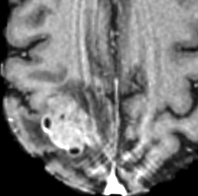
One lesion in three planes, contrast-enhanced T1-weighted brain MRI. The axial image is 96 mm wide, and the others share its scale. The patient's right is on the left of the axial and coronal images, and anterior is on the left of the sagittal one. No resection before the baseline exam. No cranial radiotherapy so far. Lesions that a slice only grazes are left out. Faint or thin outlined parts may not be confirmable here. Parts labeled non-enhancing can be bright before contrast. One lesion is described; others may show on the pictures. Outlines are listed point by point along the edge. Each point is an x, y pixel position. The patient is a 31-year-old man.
Axial: 32 × 23 mm, outline 60,94 87,111 102,135 98,145 85,148 78,159 52,144 39,128 48,100.
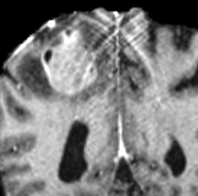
Coronal: 33 × 29 mm, outline 70,27 81,33 87,49 95,50 99,73 88,88 73,96 52,89 40,64 40,51 46,45 55,46 61,31.
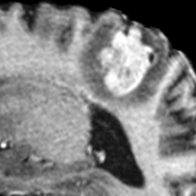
Sagittal: 35 × 28 mm, outline 133,26 142,31 142,40 158,59 135,91 118,96 104,83 99,56 117,31.
There is a metastasis in the right frontoparietal region. Overall size: 32 × 23 mm axially, 34 mm craniocaudally; volume 11 mL.